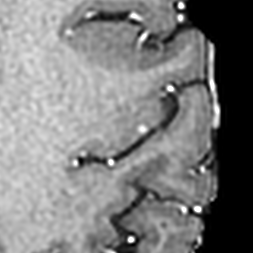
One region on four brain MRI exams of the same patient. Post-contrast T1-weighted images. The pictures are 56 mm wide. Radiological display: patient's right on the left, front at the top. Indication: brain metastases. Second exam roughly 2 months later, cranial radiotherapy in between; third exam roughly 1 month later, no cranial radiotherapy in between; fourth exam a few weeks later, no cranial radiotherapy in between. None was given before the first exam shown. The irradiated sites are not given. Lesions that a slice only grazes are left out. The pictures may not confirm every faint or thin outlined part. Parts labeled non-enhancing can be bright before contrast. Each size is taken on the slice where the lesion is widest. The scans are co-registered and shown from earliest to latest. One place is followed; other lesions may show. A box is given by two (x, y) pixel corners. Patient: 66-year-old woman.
First exam: 3 mm, 0.008 mL, box (138, 123)-(147, 135).
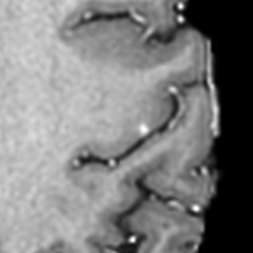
Second exam: 3 mm, 0.01 mL, box (138, 122)-(151, 135).
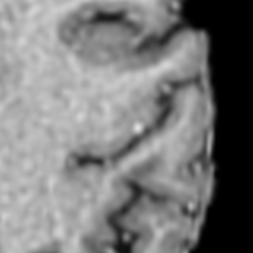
Third exam: 4 mm, 0.009 mL, box (133, 119)-(144, 135).
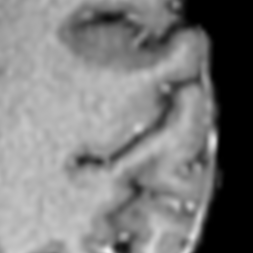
Fourth exam: 3 mm, 0.009 mL, faint, box (132, 122)-(144, 132).
The images follow a lesion in the left frontoparietal region. On the second exam, it measures 3 mm, previously 3 mm (volume 0.008 to 0.01 mL). On the third exam, it measures 4 mm, previously 3 mm (volume 0.01 to 0.009 mL). On the fourth exam, it measures 3 mm, previously 4 mm (volume 0.009 to 0.009 mL).